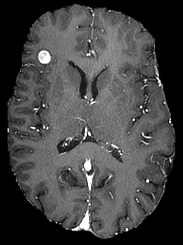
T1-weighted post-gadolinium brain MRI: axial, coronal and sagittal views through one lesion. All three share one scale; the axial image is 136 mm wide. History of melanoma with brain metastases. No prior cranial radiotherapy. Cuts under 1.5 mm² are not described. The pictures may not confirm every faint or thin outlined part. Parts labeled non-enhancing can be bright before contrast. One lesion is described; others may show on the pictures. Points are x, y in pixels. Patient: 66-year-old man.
Axial: 12 × 11 mm, (43, 56).
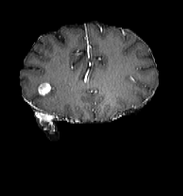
Coronal: 11 × 10 mm, (44, 88).
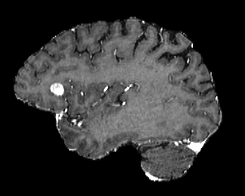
Sagittal: 11 × 10 mm, (57, 88).
There is an enhancing nodule in the right frontal lobe. It measures 12 × 11 mm in the axial plane and 10 mm in total height, with a volume of 0.57 mL.